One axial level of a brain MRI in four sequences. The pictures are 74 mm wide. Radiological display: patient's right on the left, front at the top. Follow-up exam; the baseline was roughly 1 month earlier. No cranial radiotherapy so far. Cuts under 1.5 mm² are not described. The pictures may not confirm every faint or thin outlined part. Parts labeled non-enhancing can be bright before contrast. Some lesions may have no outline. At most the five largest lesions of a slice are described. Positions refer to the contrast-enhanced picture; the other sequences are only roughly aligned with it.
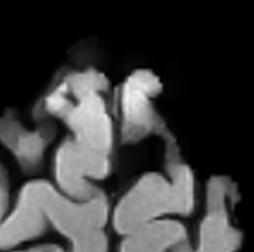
FLAIR image.
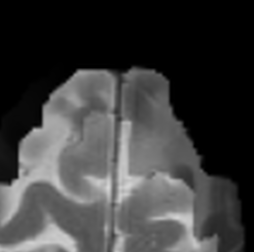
T2-weighted image.
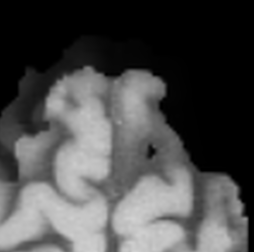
Unenhanced T1-weighted image.
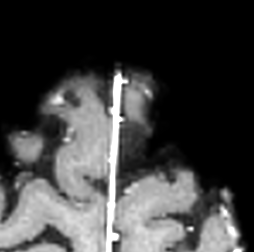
Post-contrast T1-weighted image.
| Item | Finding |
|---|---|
| Lesion 1 | enhancing metastasis in the right frontal region, 6 × 4 mm |